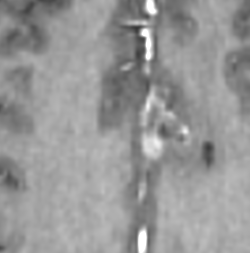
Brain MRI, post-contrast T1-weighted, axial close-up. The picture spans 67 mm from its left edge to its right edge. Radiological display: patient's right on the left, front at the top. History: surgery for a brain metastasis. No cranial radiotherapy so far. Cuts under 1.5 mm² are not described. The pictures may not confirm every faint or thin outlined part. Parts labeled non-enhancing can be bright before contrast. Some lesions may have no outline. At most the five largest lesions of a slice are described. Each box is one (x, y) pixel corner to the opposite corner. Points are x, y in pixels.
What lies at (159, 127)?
In the left cerebral hemisphere there is enhancing tissue at the cavity margin, 18 × 15 mm.
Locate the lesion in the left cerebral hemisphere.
Box (139, 94) to (191, 160).
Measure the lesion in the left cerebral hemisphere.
About 18 × 15 mm.